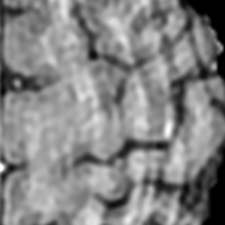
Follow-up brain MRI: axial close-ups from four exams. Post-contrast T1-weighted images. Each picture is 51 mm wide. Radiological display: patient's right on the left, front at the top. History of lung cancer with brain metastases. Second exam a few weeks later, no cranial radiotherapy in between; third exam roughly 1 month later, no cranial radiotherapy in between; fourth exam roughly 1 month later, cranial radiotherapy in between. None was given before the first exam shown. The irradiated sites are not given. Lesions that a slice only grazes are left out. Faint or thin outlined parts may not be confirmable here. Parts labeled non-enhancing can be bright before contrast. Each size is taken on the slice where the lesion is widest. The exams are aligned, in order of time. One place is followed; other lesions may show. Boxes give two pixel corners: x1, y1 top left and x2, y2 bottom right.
First exam: 6 × 4 mm, 0.03 mL, box x1=162 y1=119 x2=174 y2=141.
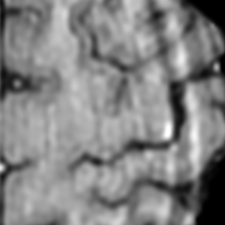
Second exam: 5 mm, 0.02 mL, box x1=162 y1=122 x2=174 y2=141.
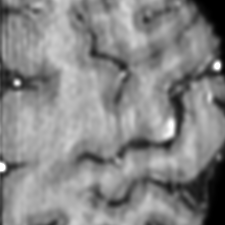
Third exam: 5 × 4 mm, 0.04 mL, box x1=162 y1=119 x2=174 y2=141.
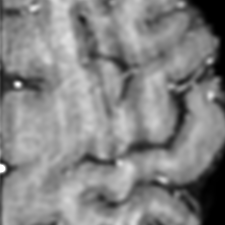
Fourth exam: no lesion outlined at this place.
A metastasis in the left frontoparietal region is followed. On the second exam, it measures 5 mm against 6 mm before (volume 0.03 to 0.02 mL). On the third exam, it measures 5 mm against 5 mm before (volume 0.02 to 0.04 mL). On the fourth exam, it has no outline now; it measured 5 mm.